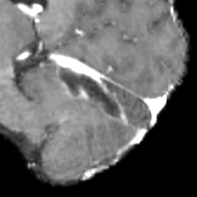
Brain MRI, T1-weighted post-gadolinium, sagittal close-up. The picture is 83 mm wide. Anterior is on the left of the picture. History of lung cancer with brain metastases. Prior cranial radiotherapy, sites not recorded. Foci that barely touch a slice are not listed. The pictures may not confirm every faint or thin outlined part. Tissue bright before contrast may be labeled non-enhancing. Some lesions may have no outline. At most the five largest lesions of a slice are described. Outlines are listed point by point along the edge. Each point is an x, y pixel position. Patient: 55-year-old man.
Findings: There is a surgical cavity in the right posterior fossa, 38 × 16 mm on this slice. Position: outline 64,61 75,68 99,76 105,85 111,88 112,95 122,100 123,113 128,119 128,124 124,124 121,119 114,120 112,117 108,117 93,100 89,101 83,98 77,100 62,94 56,87 56,81.
Impression: Surgical cavity.